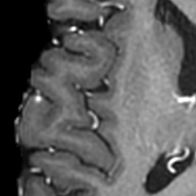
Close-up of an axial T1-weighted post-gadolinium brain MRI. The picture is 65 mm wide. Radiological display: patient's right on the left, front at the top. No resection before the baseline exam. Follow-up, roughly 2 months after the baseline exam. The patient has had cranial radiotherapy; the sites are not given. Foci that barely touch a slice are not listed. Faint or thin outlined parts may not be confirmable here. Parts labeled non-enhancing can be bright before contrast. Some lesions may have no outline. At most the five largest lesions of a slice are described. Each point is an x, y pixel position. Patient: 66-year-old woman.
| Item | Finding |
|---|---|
| Lesion 1 | enhancing lesion in the right frontoparietal region, 4 mm; (37, 98) |